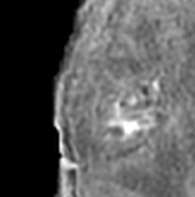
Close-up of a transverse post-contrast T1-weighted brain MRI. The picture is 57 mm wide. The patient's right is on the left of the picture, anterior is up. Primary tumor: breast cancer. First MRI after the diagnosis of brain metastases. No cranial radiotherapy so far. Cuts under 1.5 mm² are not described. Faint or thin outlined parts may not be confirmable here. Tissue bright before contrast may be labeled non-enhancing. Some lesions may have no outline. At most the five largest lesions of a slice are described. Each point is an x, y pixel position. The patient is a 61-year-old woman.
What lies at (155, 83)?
In the right frontal lobe there is enhancement along the surgical cavity, 3 mm.